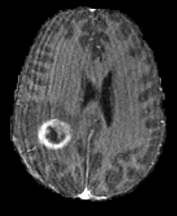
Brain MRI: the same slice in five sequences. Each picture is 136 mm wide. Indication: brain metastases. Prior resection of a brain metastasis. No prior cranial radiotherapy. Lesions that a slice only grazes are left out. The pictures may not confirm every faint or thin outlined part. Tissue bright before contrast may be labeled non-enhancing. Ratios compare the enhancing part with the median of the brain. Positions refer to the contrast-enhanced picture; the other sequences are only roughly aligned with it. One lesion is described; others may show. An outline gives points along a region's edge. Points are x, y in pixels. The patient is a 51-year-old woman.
Contrast-enhanced T1-weighted image.
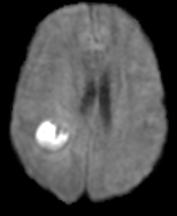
Diffusion-weighted image.
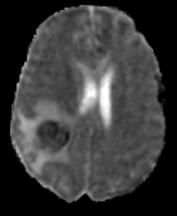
ADC map.
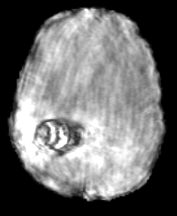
Susceptibility-weighted image.
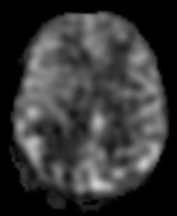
Arterial spin labeling perfusion image.
There is a metastasis in the right frontoparietal region, measuring 29 × 26 mm. It has a part labeled non-enhancing. Position: outline (53, 118) (67, 122) (73, 131) (71, 143) (57, 152) (50, 151) (43, 144) (40, 144) (37, 137) (37, 130) (42, 123).